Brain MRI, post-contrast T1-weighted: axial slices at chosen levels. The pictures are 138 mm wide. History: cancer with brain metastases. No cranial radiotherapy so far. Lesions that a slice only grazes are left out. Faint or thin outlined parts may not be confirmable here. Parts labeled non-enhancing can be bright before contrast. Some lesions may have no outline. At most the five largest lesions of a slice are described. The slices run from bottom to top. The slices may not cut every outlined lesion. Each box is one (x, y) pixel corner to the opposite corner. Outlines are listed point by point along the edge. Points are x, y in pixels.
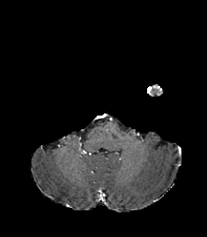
Slice 1: No metastasis recorded here.
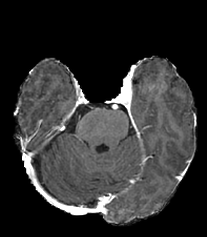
Slice 2: Thin, surface-based enhancing metastasis over the left frontotemporal region, 32 mm long and up to 9 mm thick.
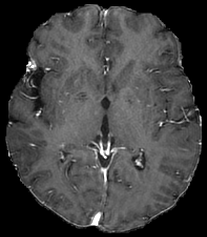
Slice 3: No metastasis is outlined at this level.
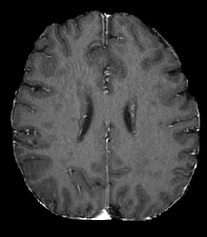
Slice 4: No metastasis is outlined at this level.
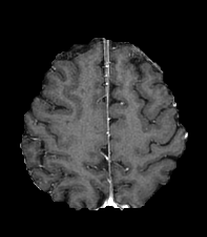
Slice 5: No metastasis recorded here.
A single metastasis is outlined over the left frontotemporal region: 32 × 16 mm, 1.7 mL.